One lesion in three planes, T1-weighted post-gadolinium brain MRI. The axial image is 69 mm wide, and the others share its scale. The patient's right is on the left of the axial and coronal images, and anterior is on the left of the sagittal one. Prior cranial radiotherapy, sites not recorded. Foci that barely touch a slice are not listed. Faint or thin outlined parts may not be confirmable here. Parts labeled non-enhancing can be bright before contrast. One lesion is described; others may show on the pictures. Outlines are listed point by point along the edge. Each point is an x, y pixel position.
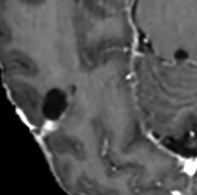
Axial: 12 × 6 mm, outline 61,113 67,113 67,116 62,121 57,132 46,137 41,136 43,120 56,120.
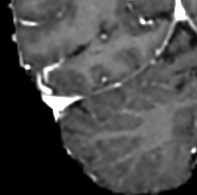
Coronal: 12 mm long and up to 4 mm thick, outline 60,53 64,53 66,56 65,63 60,69 57,69 50,74 49,82 46,83 43,80 43,75 41,70 44,66 55,63 59,59.
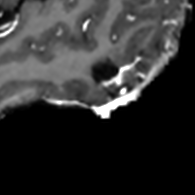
Sagittal: 17 mm long and up to 4 mm thick, outline 135,55 140,55 142,59 137,63 134,69 125,74 126,81 120,87 114,87 112,85 108,87 103,86 103,81 106,81 118,74 118,70 121,65 130,64 134,60.
Findings: There is enhancement along the surgical cavity in the right temporal lobe. It extends over 12 mm in the axial plane and 12 mm in height; volume 0.21 mL.